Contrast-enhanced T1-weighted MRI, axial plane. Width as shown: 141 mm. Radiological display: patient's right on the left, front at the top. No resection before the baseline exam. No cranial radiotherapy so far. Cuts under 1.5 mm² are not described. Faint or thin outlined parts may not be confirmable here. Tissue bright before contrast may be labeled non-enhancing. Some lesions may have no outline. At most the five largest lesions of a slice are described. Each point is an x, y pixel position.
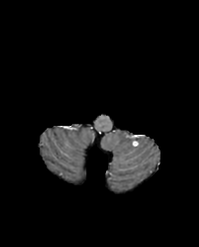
- An enhancing lesion in the left cerebellar hemisphere measures 6 × 5 mm. In the picture: (134, 143).